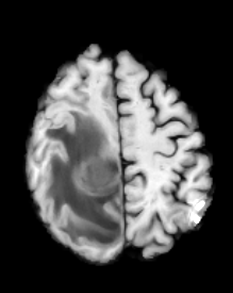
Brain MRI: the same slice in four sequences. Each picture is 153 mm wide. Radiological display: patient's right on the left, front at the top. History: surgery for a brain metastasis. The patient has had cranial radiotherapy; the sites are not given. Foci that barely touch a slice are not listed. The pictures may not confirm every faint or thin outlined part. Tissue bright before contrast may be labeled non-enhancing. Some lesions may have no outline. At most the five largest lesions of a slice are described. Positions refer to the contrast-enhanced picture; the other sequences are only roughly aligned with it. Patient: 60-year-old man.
Pre-contrast T1-weighted image.
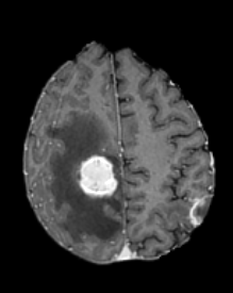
Contrast-enhanced T1-weighted image.
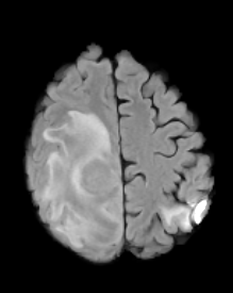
T2 FLAIR image.
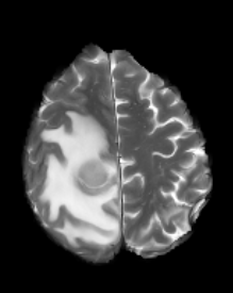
T2-weighted image.
Findings: Postoperative cavity in the left parietal lobe, 20 × 10 mm. T2/FLAIR-bright signal of 23 × 18 mm, edema or treatment change, borders it. A metastasis in the right cerebral hemisphere measures 32 × 27 mm. T2/FLAIR-bright signal around it, in keeping with edema, spans 94 × 57 mm. Enhancing tissue at the cavity margin, 23 mm long and up to 4 mm thick, lies over the left parietal region. The same patch of bright signal touches it.
Impression: Enhancing lesion in the right cerebral hemisphere.